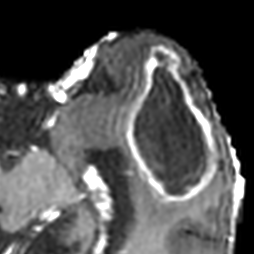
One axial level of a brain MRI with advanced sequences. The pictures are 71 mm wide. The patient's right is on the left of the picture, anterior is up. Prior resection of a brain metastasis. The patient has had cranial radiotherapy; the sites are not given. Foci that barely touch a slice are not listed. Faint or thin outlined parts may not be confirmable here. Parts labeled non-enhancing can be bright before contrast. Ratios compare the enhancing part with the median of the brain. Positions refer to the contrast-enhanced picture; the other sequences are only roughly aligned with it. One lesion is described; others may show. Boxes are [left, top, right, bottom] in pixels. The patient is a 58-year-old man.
Post-contrast T1-weighted image.
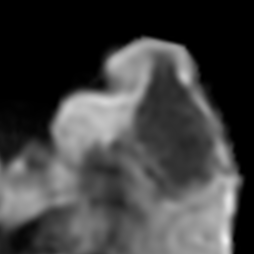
Diffusion-weighted image.
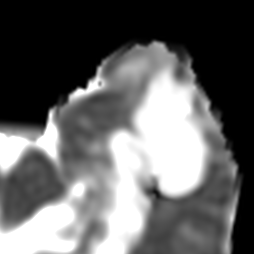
ADC map.
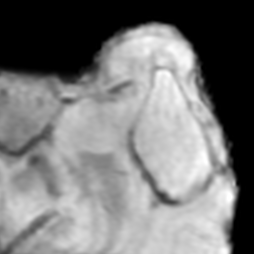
Susceptibility-weighted image.
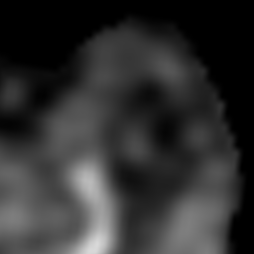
ASL perfusion image.
In the left temporal lobe there is enhancing tissue at the cavity margin, 46 × 25 mm. It enhances as a rim around a non-enhancing center. In the picture: box [126, 44, 218, 203].